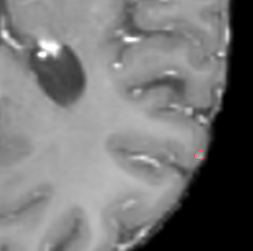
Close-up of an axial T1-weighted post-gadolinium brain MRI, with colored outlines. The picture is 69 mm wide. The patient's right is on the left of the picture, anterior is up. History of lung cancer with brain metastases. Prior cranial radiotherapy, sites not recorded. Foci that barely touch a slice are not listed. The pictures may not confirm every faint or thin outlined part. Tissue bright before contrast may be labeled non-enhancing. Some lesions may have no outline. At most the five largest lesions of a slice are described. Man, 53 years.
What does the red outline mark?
A poorly enhancing lesion, 3 mm, lies in the left parietal lobe.